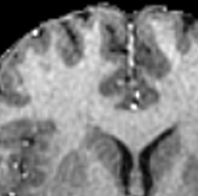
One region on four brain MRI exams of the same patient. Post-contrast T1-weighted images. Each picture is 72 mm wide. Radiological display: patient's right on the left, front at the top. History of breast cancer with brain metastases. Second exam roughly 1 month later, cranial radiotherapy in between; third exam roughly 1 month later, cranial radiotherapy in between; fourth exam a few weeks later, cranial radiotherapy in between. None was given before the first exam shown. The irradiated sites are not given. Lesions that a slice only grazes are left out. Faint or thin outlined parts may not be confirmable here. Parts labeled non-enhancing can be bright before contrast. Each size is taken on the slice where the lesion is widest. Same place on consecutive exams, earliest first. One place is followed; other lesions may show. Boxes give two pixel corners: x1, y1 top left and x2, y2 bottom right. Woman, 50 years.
First exam: no lesion outlined at this place.
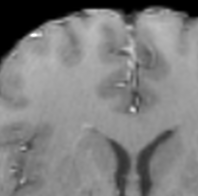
Second exam: no lesion outlined at this place.
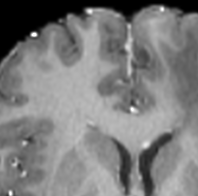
Third exam: 4 mm, 0.02 mL, box x1=142 y1=140 x2=150 y2=150.
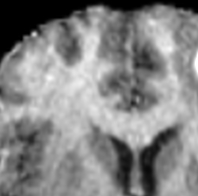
Fourth exam: 3 mm, 0.01 mL, box x1=144 y1=135 x2=150 y2=143.
Findings: A lesion in or next to the corpus callosum is followed. On the second exam, it has no outline yet. On the third exam, it was not there before and measures 4 mm. On the fourth exam, it measures 3 mm, previously 4 mm (volume 0.02 to 0.01 mL).
Impression: New lesion in or next to the corpus callosum.